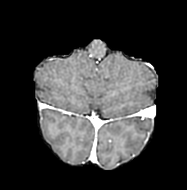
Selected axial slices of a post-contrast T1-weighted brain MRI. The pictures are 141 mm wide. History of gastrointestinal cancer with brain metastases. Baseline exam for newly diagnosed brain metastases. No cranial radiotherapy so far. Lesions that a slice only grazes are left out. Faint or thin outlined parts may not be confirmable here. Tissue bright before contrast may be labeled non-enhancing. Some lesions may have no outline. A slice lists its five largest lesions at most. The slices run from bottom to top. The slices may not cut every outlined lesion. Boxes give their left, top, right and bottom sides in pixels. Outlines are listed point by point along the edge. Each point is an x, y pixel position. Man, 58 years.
Slice 1: No metastasis recorded here.
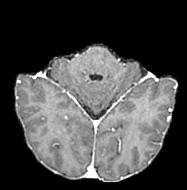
Slice 2: No metastasis recorded here.
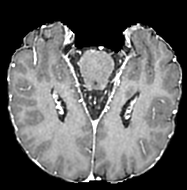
Slice 3: No lesion marked on this slice.
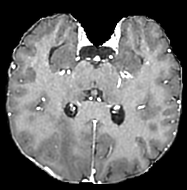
Slice 4: Enhancing nodule in the left temporal lobe, 5 mm, box left=145, top=60, right=150, bottom=66.
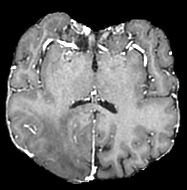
Slice 5: No metastasis is outlined at this level.
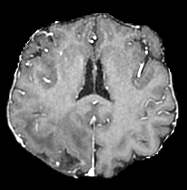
Slice 6: Enhancement along the surgical cavity in the right frontoparietal region, 12 × 5 mm in two parts, parts at outline (75, 164) (77, 166) (75, 168) (71, 169) and outline (80, 160) (84, 160) (85, 165) (80, 166); surgical cavity in the right frontoparietal region, 17 × 16 mm; outline (66, 149) (68, 153) (80, 160) (80, 164) (72, 167) (70, 171) (60, 169) (60, 154).
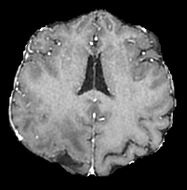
Slice 7: Enhancing tissue at the cavity margin in the right frontoparietal region, 9 × 3 mm, outline (69, 153) (76, 158) (78, 158) (79, 160) (75, 160) (74, 159) (72, 159) (72, 158) (69, 155); surgical cavity in the right frontoparietal region, 22 × 14 mm; outline (66, 149) (67, 152) (74, 159) (79, 163) (84, 163) (84, 165) (74, 171) (57, 163) (55, 161) (56, 155) (59, 153) (59, 151) (63, 151).
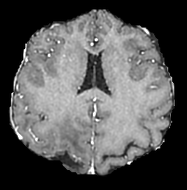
Slice 8: Surgical cavity in the right frontoparietal region, 26 × 13 mm; outline (57, 151) (67, 151) (73, 160) (76, 162) (84, 163) (83, 167) (82, 168) (80, 167) (79, 169) (72, 169) (66, 165) (63, 165) (59, 160) (51, 160) (50, 157) (53, 157).
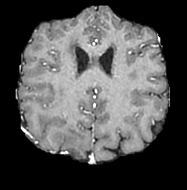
Slice 9: No lesion marked on this slice.
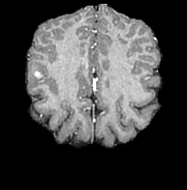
Slice 10: Enhancing lesion in the right frontal lobe, 8 × 6 mm, outline (34, 71) (40, 71) (41, 73) (44, 75) (42, 79) (37, 79) (33, 75).
Number of metastases: two; total tumor volume 0.17 mL. The largest by volume lies in the right frontal lobe and measures 8 × 6 mm. Surgical cavity in the right frontoparietal region, 26 × 12 mm, with 0.12 mL of enhancing tissue at its margin.